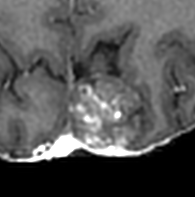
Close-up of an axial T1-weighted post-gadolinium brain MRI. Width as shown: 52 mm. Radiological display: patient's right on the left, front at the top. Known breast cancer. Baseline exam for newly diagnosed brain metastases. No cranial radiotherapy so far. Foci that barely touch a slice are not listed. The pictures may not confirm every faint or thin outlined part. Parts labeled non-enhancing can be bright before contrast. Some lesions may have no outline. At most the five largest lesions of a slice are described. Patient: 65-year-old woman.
Findings: In the left parieto-occipital region there is an enhancing mass, 23 × 19 mm.
Impression: Metastasis in the left parieto-occipital region.